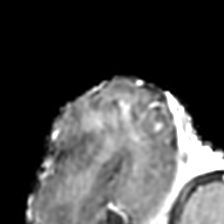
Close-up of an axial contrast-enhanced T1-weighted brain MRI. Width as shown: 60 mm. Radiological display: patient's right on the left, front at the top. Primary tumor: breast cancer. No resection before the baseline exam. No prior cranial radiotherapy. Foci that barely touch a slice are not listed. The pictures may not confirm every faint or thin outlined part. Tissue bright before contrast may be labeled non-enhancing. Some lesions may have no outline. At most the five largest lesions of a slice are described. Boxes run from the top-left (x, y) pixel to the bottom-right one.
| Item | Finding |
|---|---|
| Lesion 1 | enhancing lesion in the right temporal lobe, 3 mm; box (154, 122) to (165, 131) |